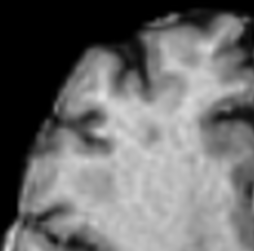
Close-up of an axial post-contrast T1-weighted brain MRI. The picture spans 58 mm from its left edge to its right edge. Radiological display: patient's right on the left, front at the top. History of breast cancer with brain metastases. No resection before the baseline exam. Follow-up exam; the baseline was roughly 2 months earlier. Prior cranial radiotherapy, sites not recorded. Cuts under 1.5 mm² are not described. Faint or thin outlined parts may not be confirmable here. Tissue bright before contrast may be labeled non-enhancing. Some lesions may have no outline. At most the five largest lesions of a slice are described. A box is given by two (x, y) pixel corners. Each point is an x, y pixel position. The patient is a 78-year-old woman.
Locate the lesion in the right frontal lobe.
Box (95, 123)-(107, 138).
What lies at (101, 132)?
An enhancing metastasis, 4 mm, lies in the right frontal lobe.
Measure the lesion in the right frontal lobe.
About 4 mm.